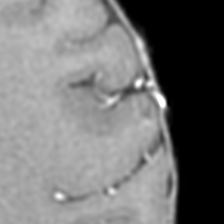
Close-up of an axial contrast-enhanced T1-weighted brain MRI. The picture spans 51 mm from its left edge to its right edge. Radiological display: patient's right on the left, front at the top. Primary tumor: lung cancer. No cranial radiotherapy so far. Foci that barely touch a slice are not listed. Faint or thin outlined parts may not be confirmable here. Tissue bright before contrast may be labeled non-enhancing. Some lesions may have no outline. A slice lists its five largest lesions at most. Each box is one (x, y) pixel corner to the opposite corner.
A poorly enhancing lesion in the left frontal lobe measures 2 mm. Location in the picture: box (145, 120) to (153, 126).